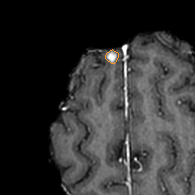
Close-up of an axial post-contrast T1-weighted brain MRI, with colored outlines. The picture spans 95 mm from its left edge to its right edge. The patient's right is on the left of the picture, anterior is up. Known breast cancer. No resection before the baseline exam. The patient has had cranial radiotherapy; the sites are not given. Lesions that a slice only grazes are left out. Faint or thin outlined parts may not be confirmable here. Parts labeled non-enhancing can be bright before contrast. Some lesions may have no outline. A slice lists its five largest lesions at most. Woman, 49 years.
Orange: tumor.
Findings: An enhancing nodule in the right frontal lobe measures 6 × 6 mm.